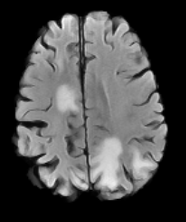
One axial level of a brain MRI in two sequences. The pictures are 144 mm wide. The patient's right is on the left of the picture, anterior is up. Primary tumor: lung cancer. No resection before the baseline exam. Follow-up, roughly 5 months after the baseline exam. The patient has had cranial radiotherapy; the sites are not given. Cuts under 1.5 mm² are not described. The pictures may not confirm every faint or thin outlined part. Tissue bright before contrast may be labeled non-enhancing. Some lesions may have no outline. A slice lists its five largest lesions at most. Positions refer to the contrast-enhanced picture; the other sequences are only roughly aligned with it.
FLAIR image.
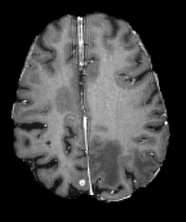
T1-weighted post-gadolinium image.
Findings: In the paramedian parieto-occipital region there is an enhancing metastasis, 6 × 6 mm. T2/FLAIR-bright signal of 12 × 5 mm, in keeping with edema, is outlined beside it.
Impression: Enhancing metastasis in the paramedian parieto-occipital region.